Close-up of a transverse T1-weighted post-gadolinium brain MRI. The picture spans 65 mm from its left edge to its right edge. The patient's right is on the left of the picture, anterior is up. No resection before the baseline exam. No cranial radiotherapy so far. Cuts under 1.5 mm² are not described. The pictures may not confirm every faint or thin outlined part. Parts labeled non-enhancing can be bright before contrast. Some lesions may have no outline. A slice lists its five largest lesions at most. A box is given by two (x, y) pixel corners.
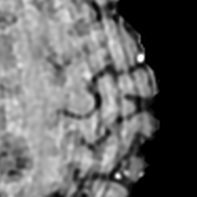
{"lesion 1": "metastatic lesion in the left frontoparietal region, 3 mm; box (84, 71)-(92, 79)"}